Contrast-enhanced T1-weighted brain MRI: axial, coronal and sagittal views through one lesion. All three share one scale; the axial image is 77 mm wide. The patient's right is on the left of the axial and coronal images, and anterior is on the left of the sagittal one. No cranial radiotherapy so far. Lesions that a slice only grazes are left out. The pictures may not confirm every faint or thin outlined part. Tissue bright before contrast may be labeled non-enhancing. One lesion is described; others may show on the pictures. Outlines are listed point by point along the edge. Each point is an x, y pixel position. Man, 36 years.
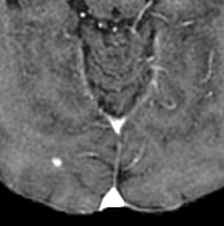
Axial: 5 × 5 mm, outline (53, 156) (60, 156) (63, 160) (63, 167) (60, 170) (50, 167) (50, 159).
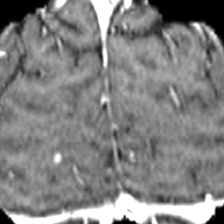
Coronal: 9 × 5 mm, outline (51, 150) (58, 150) (62, 156) (61, 173) (57, 175) (50, 167).
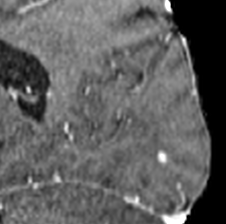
Sagittal: 9 × 6 mm, outline (159, 150) (170, 150) (172, 166) (168, 174) (162, 170) (162, 164) (156, 160).
- The images show a lesion near the tentorium on the right.
- Overall size: 5 × 5 mm axially, 8 mm craniocaudally; volume 0.08 mL.
- The part labeled non-enhancing makes up 65% of its volume.